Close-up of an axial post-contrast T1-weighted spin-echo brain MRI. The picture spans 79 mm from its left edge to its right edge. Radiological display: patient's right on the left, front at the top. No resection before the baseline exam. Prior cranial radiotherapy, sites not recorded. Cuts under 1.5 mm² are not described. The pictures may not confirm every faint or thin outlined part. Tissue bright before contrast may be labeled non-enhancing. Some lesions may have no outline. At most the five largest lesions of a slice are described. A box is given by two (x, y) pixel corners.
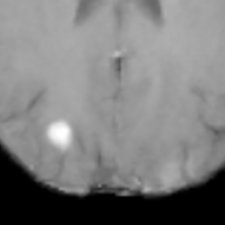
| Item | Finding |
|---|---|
| Lesion 1 | enhancing metastasis in the right parieto-occipital region, 12 × 10 mm; box (47, 122)-(79, 152) |